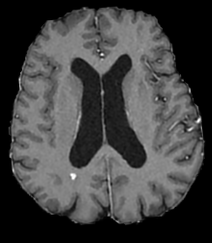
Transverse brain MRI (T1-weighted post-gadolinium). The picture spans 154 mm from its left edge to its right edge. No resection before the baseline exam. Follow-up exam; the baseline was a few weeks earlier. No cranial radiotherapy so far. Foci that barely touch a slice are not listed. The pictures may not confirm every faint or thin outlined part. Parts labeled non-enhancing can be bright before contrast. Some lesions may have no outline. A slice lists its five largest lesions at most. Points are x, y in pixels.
- An enhancing metastasis in the right parietal lobe measures 7 × 5 mm. Position: (73, 175).